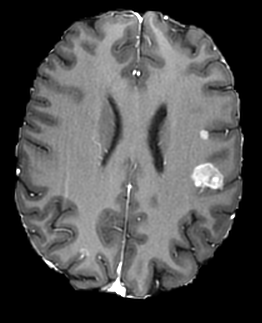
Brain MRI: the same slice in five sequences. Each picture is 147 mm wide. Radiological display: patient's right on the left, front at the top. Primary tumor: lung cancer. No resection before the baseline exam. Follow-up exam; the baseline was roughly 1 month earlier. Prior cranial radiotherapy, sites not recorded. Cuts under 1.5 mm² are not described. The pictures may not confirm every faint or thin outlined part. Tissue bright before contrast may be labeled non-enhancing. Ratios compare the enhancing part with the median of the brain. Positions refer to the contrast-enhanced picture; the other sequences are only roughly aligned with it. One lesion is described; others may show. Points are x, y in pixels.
T1-weighted post-gadolinium image.
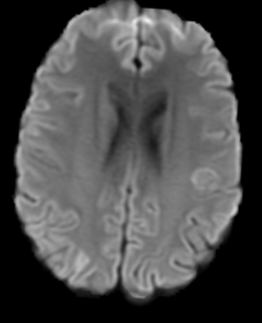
Diffusion-weighted image.
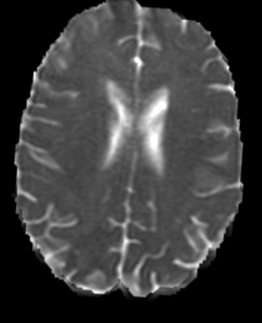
ADC map.
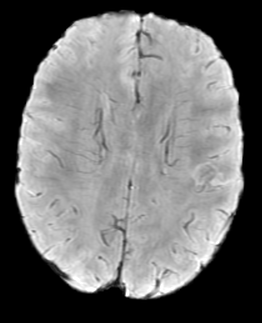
Susceptibility-weighted image.
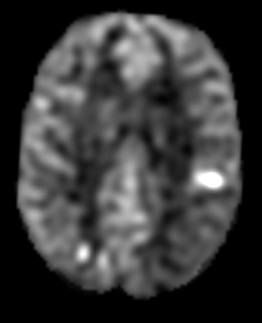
Arterial spin labeling perfusion image.
A metastasis in the left frontoparietal region measures 20 × 16 mm. In the picture: (207, 175). The ADC of the enhancing part is about 1.1 times that of brain. There is no marked susceptibility signal loss in it. The ASL signal of the enhancing part is about 2.4 times that of brain.